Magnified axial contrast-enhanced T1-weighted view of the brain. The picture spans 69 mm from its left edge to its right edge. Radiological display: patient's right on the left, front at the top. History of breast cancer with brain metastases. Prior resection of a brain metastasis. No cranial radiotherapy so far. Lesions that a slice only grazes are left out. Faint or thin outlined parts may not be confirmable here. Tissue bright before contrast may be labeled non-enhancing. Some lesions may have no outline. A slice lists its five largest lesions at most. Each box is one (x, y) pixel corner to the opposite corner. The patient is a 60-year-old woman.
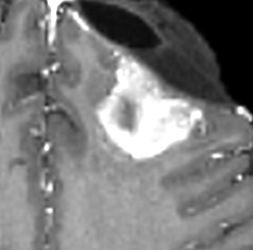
Findings: There is a surgical cavity in the left frontal lobe, 30 × 28 mm on this slice. Position: box (88, 70) to (193, 173).
Impression: Surgical cavity.